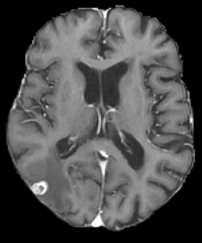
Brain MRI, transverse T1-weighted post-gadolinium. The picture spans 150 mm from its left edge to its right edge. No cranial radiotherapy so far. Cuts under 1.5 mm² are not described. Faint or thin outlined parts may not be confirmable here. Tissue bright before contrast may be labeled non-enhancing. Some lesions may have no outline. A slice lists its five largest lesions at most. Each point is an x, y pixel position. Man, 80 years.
Findings: An enhancing lesion in the right parieto-occipital region measures 14 × 12 mm. A non-enhancing core lies within it. Position: (40, 188).
Impression: Metastatic lesion in the right parieto-occipital region.